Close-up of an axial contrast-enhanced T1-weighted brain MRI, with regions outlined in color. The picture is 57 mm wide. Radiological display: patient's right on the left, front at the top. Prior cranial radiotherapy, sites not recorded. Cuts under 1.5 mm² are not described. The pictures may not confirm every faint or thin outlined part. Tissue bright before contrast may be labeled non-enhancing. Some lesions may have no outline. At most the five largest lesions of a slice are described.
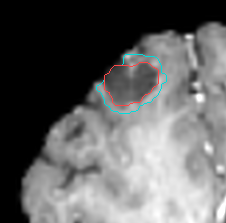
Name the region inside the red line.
The non-enhancing core, 14 × 11 mm.
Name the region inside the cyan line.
There is a largely non-enhancing lesion in the right frontal lobe, measuring 18 × 14 mm.